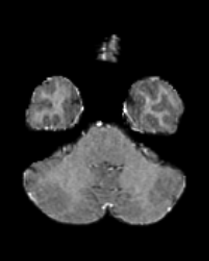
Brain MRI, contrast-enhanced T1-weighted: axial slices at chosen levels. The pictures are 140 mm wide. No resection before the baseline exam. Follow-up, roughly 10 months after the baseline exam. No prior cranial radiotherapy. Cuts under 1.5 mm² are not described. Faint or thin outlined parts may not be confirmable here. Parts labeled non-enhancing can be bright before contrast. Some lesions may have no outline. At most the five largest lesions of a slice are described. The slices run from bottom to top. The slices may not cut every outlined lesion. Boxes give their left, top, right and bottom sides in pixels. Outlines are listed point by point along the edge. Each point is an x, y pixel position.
Slice 1: No metastasis recorded here.
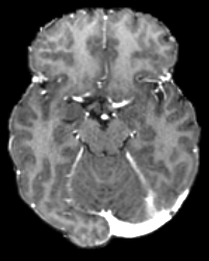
Slice 2: No metastasis is outlined at this level.
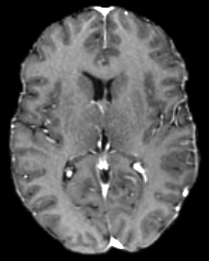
Slice 3: No metastasis is outlined at this level.
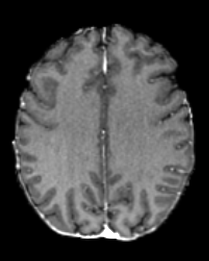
Slice 4: No metastasis is outlined at this level.
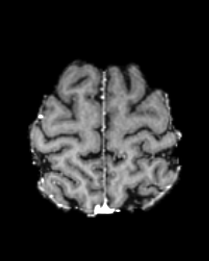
Slice 5: No metastasis is outlined at this level.
The exam has no outlined metastasis.